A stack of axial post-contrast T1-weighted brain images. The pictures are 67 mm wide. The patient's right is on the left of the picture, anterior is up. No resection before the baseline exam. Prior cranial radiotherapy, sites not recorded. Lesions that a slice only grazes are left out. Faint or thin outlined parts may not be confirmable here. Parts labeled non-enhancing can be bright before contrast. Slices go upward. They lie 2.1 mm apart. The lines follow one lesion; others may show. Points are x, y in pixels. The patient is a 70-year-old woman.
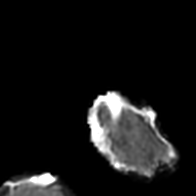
Slice 1: the lesion has no outline here.
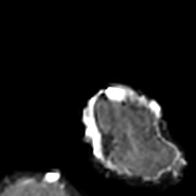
Slice 2: 12 mm long and up to 4 mm thick, (90, 122).
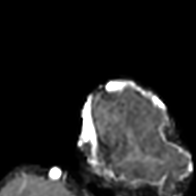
Slice 3: 13 mm long and up to 5 mm thick, (89, 127).
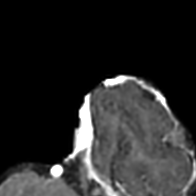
Slice 4: 18 mm long and up to 7 mm thick, (85, 137).
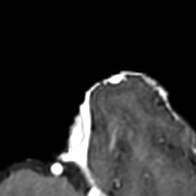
Slice 5: 10 × 7 mm, (80, 155).
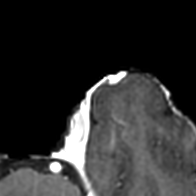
Slice 6: 11 × 10 mm, (74, 154).
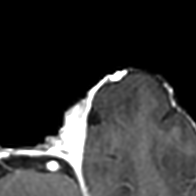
Slice 7: 22 × 13 mm, (67, 142).
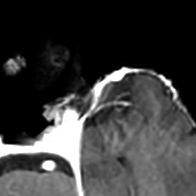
Slice 8: 20 × 16 mm, (63, 140).
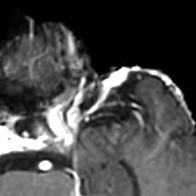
Slice 9: 2 mm, (71, 122).
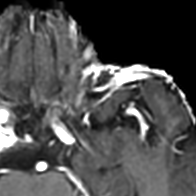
Slice 10: the lesion has no outline here.
- The images show a sheet-like enhancing lesion over the left frontotemporal region.
- It extends over 22 mm in the axial plane and 16 mm in height; volume 1.1 mL.